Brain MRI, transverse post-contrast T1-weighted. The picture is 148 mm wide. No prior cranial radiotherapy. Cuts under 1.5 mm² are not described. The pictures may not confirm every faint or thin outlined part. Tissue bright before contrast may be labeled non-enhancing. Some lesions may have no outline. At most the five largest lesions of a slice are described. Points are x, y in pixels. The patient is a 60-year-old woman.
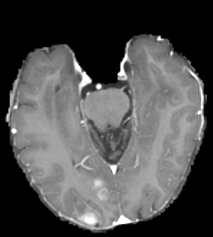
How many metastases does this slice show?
Two: 23 × 13 mm in the right parieto-occipital region and 18 × 11 mm in the right parieto-occipital region.
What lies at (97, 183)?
A metastatic lesion, 18 × 11 mm, lies in the right parieto-occipital region. It has a part labeled non-enhancing.